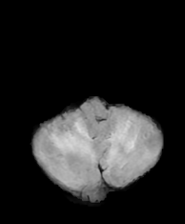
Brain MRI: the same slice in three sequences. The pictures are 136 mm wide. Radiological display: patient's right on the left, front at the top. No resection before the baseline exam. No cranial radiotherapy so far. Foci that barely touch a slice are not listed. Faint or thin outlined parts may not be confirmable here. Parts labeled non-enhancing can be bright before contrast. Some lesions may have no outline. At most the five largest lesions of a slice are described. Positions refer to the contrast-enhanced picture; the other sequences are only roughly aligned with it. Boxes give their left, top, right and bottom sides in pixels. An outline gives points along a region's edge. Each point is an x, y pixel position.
FLAIR image.
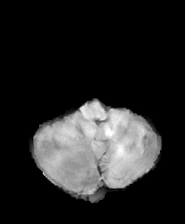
Pre-contrast T1-weighted image.
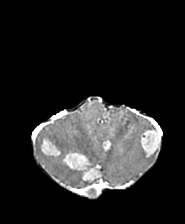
Post-contrast T1-weighted image.
Five metastases lie at this level. There is a metastatic lesion in the right cerebellar hemisphere, measuring 16 × 11 mm. T2/FLAIR-bright signal around it, in keeping with edema, spans 90 × 56 mm. Position: outline (44, 139) (51, 140) (57, 146) (60, 151) (59, 156) (46, 156) (41, 151) (42, 141). In the right cerebellar hemisphere there is an enhancing metastasis, 30 × 17 mm. The bright T2/FLAIR signal around it joins that of the neighboring lesion. Location in the picture: outline (70, 152) (79, 152) (88, 156) (92, 164) (99, 169) (99, 179) (92, 183) (85, 182) (77, 172) (69, 169) (64, 163) (64, 157). In the left medial cerebellum there is an enhancing metastasis, 9 × 7 mm. The bright T2/FLAIR signal around it joins that of the neighboring lesion. Position: outline (104, 140) (110, 140) (111, 141) (111, 148) (108, 151) (104, 151) (102, 147). In the left cerebellar hemisphere there is a poorly enhancing lesion, 5 mm. The bright T2/FLAIR signal around it joins that of the neighboring lesion. Position: box left=130, top=127, right=134, bottom=133. There is an enhancing lesion in the left cerebellar hemisphere, measuring 20 × 16 mm. A non-enhancing core lies within it. It shares the same area of edema. Location in the picture: outline (149, 129) (154, 129) (159, 132) (161, 145) (159, 150) (151, 156) (147, 156) (142, 149) (141, 137) (144, 132).